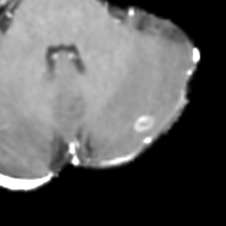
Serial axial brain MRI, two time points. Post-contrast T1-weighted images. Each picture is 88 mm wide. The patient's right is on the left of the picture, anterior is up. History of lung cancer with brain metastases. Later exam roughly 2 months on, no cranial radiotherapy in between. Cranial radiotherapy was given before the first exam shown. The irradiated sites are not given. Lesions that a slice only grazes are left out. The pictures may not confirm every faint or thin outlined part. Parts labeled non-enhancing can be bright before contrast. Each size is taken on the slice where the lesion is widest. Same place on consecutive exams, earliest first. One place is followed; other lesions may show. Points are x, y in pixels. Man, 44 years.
First exam: 9 × 7 mm, 0.19 mL, (142, 123).
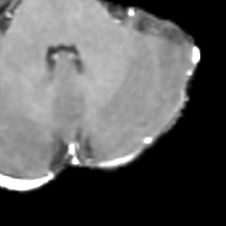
Second exam: surgical cavity.
The images follow a lesion in the left cerebellar hemisphere. On the second exam, it is no longer outlined (previously 9 mm).